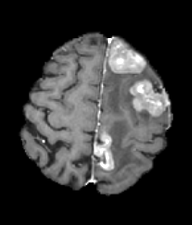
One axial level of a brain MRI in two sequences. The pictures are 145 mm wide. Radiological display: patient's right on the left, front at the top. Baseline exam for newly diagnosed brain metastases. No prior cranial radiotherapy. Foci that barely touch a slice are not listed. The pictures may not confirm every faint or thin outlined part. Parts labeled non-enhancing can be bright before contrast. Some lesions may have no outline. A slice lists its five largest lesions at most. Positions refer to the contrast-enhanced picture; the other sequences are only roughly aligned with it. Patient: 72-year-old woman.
Contrast-enhanced T1-weighted image.
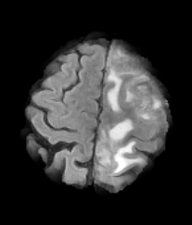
T2 FLAIR image.
Three lesions are outlined on this slice. There is an enhancing lesion in the left frontoparietal region, measuring 33 × 16 mm. A small part of it does not enhance. T2/FLAIR-bright signal around it, in keeping with edema, spans 48 × 34 mm. An enhancing lesion, 33 × 25 mm, lies in the left frontal lobe. Bright T2/FLAIR signal (edema) of 60 × 38 mm surrounds it. There is an enhancing metastasis in the left frontal lobe, measuring 33 × 25 mm. The bright T2/FLAIR signal around it joins that of the neighboring lesion.